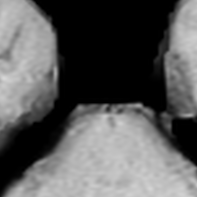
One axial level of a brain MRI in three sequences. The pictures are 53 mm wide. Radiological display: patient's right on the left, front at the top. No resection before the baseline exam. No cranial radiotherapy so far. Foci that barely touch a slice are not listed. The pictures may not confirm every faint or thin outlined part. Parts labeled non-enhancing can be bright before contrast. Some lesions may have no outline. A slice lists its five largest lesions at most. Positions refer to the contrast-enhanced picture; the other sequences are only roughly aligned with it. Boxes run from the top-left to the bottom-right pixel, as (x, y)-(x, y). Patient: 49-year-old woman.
Pre-contrast T1-weighted image.
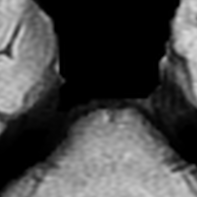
T2 FLAIR image.
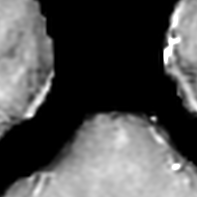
Contrast-enhanced T1-weighted image.
- In the brainstem there is an enhancing nodule, 6 × 4 mm. Position: box (114, 127)-(130, 148).